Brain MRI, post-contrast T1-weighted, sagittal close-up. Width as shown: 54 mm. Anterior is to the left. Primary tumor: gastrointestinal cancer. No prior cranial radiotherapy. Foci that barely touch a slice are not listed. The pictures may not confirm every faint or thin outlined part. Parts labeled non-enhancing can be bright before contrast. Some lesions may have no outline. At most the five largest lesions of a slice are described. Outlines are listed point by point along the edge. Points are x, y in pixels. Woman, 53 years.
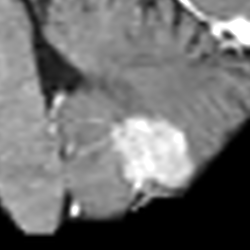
There is an enhancing mass in the left cerebellar hemisphere, measuring 20 × 18 mm. Location in the picture: outline (135, 111) (170, 119) (187, 133) (195, 175) (183, 188) (153, 186) (137, 195) (126, 183) (111, 132).